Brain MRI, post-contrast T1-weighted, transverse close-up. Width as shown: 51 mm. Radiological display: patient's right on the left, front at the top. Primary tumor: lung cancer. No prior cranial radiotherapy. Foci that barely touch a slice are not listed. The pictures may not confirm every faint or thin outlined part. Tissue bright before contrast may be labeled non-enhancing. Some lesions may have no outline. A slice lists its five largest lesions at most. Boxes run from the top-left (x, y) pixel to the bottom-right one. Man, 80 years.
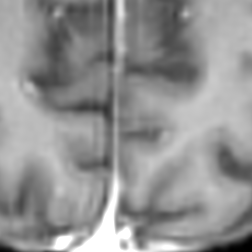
{"lesion 1": "faint lesion in the right parieto-occipital region, 2 mm; box (54, 187) to (62, 198)"}